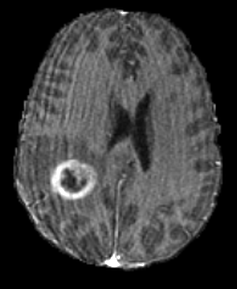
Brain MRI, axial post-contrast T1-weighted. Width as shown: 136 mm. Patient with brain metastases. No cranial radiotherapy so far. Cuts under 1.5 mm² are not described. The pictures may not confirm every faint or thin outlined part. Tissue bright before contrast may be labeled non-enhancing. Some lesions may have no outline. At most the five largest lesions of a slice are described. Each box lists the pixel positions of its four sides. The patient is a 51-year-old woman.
Findings: In the right frontoparietal region there is a metastatic lesion, 28 × 26 mm. It has a part labeled non-enhancing. Location in the picture: box left=50, top=158, right=98, bottom=204.
Impression: Metastasis in the right frontoparietal region.